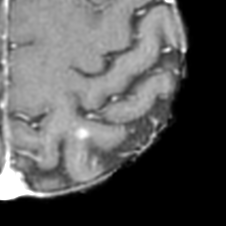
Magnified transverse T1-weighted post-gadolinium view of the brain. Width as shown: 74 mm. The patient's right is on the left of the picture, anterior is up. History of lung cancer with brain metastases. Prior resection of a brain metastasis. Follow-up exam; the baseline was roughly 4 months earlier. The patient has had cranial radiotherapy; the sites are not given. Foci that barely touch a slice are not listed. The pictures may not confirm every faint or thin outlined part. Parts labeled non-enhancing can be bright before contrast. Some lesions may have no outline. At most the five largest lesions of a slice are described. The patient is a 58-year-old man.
A metastasis, 5 × 4 mm, lies in the left parietal lobe.